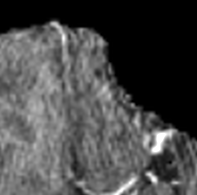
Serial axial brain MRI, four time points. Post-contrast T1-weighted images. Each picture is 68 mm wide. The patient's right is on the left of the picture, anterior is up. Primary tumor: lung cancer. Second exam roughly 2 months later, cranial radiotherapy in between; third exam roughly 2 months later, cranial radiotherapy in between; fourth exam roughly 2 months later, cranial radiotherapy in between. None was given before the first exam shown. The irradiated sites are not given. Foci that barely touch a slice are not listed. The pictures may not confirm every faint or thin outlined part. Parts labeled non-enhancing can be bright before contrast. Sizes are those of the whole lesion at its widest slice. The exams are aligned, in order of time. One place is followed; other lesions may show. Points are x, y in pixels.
First exam: no lesion outlined at this place.
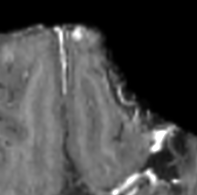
Second exam: 4 mm, 0.03 mL, (77, 36).
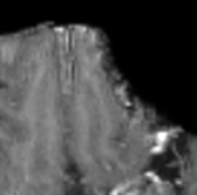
Third exam: no lesion outlined at this place.
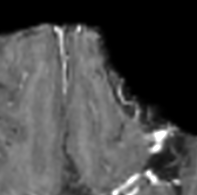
Fourth exam: no lesion outlined at this place.
- A lesion in the paramedian frontal region is followed.
- On the second exam, it is new, measuring 4 mm.
- On the third exam, it has no outline now; it measured 4 mm.
- On the fourth exam, it still has no outline.